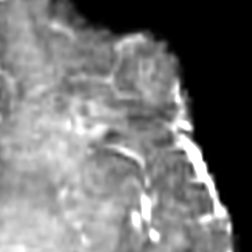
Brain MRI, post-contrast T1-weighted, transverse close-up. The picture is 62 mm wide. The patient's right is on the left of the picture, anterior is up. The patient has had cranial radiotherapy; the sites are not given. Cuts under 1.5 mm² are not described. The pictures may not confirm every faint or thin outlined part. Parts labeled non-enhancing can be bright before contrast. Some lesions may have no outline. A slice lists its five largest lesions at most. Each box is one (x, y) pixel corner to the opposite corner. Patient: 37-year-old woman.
Findings: An enhancing metastasis in the left frontal lobe measures 7 × 6 mm. A non-enhancing core lies within it. Location in the picture: box (70, 96) to (96, 121).
Impression: Enhancing nodule in the left frontal lobe.